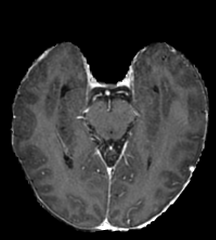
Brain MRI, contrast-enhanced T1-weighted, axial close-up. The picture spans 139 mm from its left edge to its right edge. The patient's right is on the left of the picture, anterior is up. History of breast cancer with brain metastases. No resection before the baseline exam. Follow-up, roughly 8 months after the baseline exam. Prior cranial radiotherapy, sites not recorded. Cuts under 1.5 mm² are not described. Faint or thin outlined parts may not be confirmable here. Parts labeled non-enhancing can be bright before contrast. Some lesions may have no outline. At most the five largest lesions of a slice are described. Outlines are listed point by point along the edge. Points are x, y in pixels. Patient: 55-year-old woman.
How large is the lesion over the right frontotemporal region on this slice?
About 32 mm long and up to 3 mm thick.
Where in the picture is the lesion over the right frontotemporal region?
Outline 53,46 56,46 56,49 54,49 52,52 48,54 42,61 40,61 38,64 34,67 35,69 32,69 30,71 29,76 27,79 24,82 21,82 24,78 25,75 27,73 27,71 29,67 31,66 35,60 36,60 39,57 39,56 40,56 47,49 49,49.